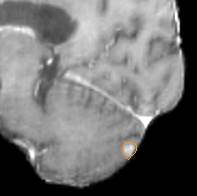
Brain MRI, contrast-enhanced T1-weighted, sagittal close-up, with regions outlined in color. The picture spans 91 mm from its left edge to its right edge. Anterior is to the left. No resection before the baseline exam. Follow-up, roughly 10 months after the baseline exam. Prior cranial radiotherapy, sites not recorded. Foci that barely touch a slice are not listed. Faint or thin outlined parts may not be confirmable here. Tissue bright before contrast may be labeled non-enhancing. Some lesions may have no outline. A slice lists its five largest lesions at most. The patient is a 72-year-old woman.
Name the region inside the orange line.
A metastasis, 8 × 6 mm, lies in the left cerebellar hemisphere.